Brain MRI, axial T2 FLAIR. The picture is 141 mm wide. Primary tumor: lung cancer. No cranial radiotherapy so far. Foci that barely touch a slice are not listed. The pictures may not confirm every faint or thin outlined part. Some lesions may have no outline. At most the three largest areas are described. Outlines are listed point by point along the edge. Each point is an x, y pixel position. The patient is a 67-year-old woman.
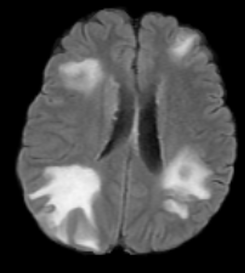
- Edema of 55 × 42 mm surrounds a 17 × 15 mm lesion in the right parieto-occipital region. Extent of the bright signal: outline (70, 164) (92, 167) (101, 177) (101, 191) (94, 202) (97, 249) (82, 247) (74, 239) (82, 219) (79, 211) (71, 216) (69, 239) (63, 241) (52, 234) (61, 220) (57, 211) (42, 204) (43, 198) (29, 199) (46, 181) (46, 167).
- Bright signal of 42 × 29 mm, in keeping with edema, lies around a 9 × 8 mm lesion in the left frontoparietal region. Extent of the bright signal: outline (187, 146) (211, 171) (207, 183) (210, 198) (192, 199) (186, 204) (188, 217) (180, 219) (164, 208) (164, 202) (173, 196) (162, 188) (161, 177) (164, 168), with a gap at outline (182, 163) (186, 163) (188, 166) (188, 174) (186, 176) (179, 176) (176, 174) (176, 167).
- A lesion of 9 × 8 mm in the right frontal lobe has surrounding bright signal, in keeping with edema, over 28 × 21 mm. Extent of the bright signal: outline (83, 58) (97, 58) (105, 72) (101, 84) (90, 94) (67, 89) (58, 68) (66, 62) (80, 61), with a gap at outline (79, 66) (89, 66) (90, 76) (85, 78) (77, 77) (77, 69).